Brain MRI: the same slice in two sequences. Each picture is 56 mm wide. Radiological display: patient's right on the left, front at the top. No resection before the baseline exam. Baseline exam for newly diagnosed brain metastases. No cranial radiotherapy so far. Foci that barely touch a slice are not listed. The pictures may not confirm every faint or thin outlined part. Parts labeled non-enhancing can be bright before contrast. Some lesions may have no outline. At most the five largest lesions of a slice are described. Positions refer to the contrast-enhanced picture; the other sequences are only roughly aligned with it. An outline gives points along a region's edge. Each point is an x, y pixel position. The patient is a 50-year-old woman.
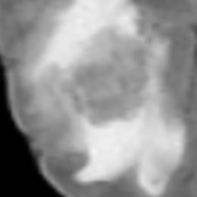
T2 FLAIR image.
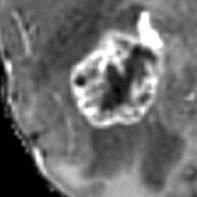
Post-contrast T1-weighted image.
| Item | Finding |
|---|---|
| Lesion 1 | ring-enhancing metastasis in the right cerebral hemisphere, 32 × 27 mm, rim-enhancing, edema 64 × 41 mm; outline (103, 29) (126, 29) (148, 36) (156, 48) (167, 46) (159, 92) (149, 114) (133, 125) (93, 127) (78, 114) (70, 95) (71, 66) (95, 46) |